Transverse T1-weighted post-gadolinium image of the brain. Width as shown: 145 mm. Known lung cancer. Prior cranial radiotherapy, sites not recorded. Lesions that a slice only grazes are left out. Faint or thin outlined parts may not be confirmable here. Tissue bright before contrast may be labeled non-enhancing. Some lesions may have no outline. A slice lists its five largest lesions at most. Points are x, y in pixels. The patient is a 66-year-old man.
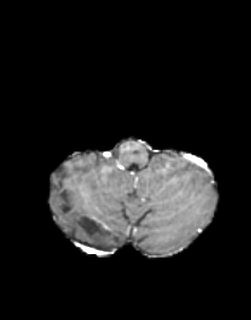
Postoperative cavity in the right cerebellar hemisphere, 23 × 11 mm. Position: (90, 227). Enhancing tissue at the cavity margin over the right cerebellar hemisphere measures 22 mm long and up to 3 mm thick. It is faint on this slice. In the picture: (96, 220). Enhancement along the surgical cavity in the right cerebellar hemisphere measures 4 mm. Its enhancement is faint at this level. In the picture: (83, 231).